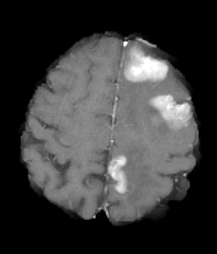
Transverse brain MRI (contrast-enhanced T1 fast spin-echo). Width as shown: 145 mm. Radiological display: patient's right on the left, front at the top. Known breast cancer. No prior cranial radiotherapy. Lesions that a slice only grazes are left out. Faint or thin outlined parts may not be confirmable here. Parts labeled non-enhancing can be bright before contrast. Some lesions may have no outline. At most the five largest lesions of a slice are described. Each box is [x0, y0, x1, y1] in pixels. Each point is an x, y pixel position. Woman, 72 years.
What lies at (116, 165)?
There is an enhancing metastasis in the left frontoparietal region, measuring 26 × 16 mm. It is partly non-enhancing.
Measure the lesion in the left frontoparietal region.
About 26 × 16 mm.